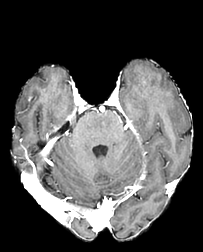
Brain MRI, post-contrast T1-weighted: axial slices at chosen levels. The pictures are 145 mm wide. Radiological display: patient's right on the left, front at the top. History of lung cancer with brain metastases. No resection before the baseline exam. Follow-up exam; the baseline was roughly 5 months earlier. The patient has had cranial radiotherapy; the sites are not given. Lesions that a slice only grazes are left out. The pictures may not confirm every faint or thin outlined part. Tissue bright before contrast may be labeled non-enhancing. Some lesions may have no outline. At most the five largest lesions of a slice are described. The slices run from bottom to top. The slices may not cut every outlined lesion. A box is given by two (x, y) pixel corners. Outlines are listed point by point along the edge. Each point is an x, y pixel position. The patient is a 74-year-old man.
Slice 1: Metastatic lesion in the right temporal lobe, 5 mm, box (27, 96)-(32, 102).
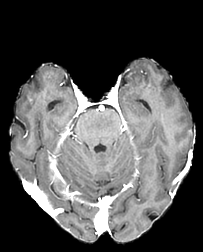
Slice 2: Metastatic lesion in the right temporal lobe, 2 mm, box (29, 99)-(32, 102); lesion in the right temporal lobe, 2 mm, box (75, 106)-(77, 109); enhancing nodule in the left temporal region, 5 mm, box (188, 129)-(193, 134).
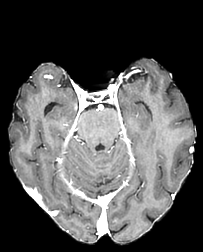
Slice 3: Metastatic lesion in the right temporal lobe, 6 × 3 mm, box (74, 103)-(77, 111).
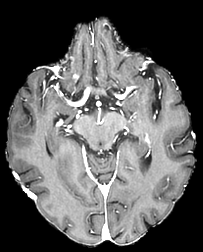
Slice 4: Metastasis in the right frontal lobe, 6 × 4 mm, box (73, 74)-(79, 82).
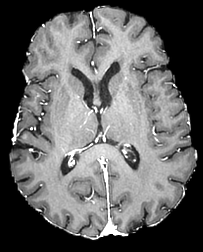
Slice 5: Metastasis in the right temporal lobe, 4 mm, box (22, 134)-(27, 139).
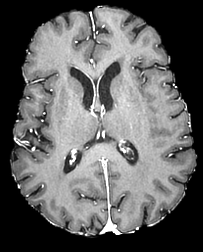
Slice 6: Lesion in the right temporoparietal region, 2 mm, box (18, 132)-(21, 135).
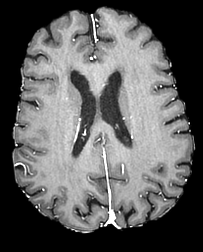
Slice 7: Enhancing lesion in the paramedian parietal region, 2 mm, box (117, 183)-(119, 185).
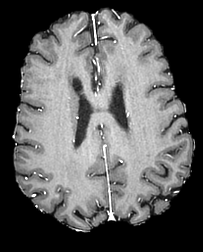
Slice 8: Enhancing metastasis in the right parietal lobe, 4 mm, box (55, 194)-(60, 197).
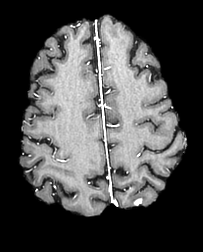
Slice 9: Enhancing nodule in the left parietal lobe, 8 × 6 mm, box (134, 198)-(143, 207).
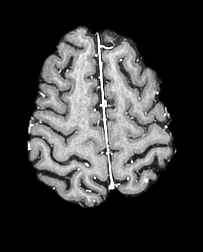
Slice 10: Enhancing metastasis in the left parietal lobe, 4 mm, box (145, 178)-(148, 183).
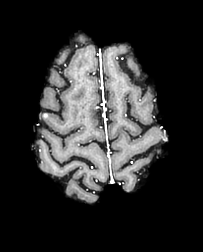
Slice 11: Metastasis in the right frontal lobe, 4 mm, box (43, 114)-(48, 119).
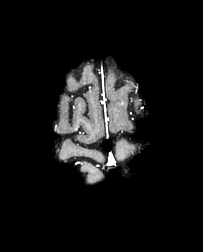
Slice 12: Metastasis in the right frontal lobe, 2 mm, box (75, 128)-(77, 131); metastasis in the left frontal lobe, 4 mm, box (120, 100)-(123, 106).
Findings: Outlined metastases on these slices: 13. The largest by volume, 8 × 6 mm, is in the left parietal lobe.
Impression: Multiple brain metastases.